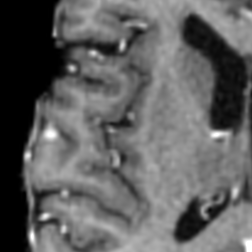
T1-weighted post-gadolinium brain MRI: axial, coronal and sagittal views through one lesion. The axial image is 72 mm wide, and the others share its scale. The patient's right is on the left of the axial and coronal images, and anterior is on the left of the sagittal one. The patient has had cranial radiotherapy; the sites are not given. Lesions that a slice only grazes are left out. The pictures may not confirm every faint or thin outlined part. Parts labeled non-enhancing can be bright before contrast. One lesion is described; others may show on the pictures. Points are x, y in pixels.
Axial: 6 × 5 mm, (50, 133).
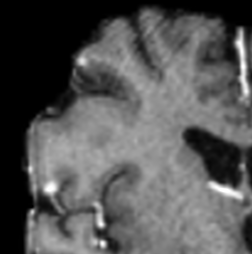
Coronal: 6 × 5 mm, (50, 188).
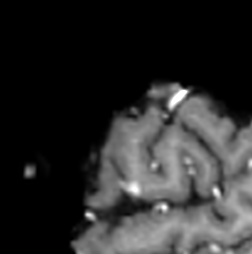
Sagittal: 6 × 4 mm, (135, 187).
There is an enhancing lesion in the right frontoparietal region. Overall size: 6 × 5 mm axially, 4 mm craniocaudally; volume 0.05 mL.